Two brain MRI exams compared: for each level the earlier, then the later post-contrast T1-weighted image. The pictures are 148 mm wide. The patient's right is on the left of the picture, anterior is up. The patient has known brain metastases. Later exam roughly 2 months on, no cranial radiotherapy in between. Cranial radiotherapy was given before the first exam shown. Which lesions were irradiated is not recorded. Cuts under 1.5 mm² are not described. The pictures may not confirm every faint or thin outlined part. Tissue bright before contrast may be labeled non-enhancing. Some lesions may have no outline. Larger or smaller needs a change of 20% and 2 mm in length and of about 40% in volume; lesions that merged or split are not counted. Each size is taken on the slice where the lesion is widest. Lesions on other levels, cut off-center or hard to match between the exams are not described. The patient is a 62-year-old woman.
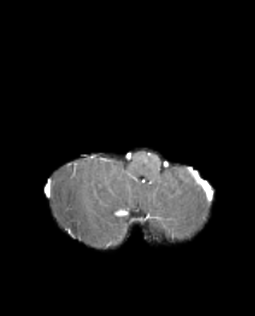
Level 1, earlier: lesion in the right medial cerebellum, 9 mm.
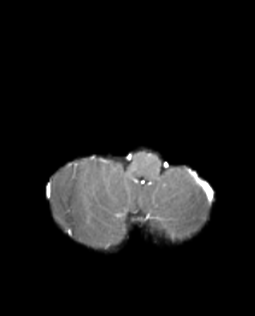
Level 1, later: the lesion in the right medial cerebellum has shrunk from 9 to 7 mm (volume 0.15 to 0.08 mL).
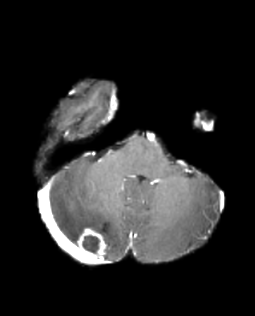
Level 2, earlier: lesion in the right cerebellar hemisphere, 20 mm.
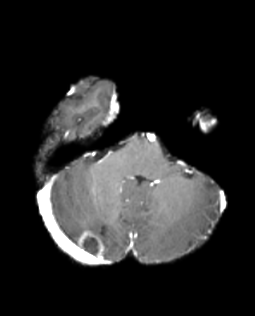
Level 2, later: the lesion in the right cerebellar hemisphere measures 19 mm, previously 20 mm (volume 2.4 to 1.8 mL).
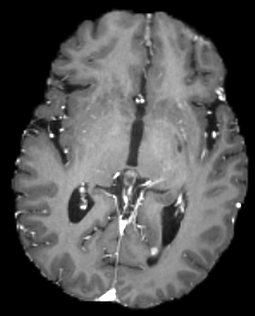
Level 3, earlier: lesion in the left occipital lobe, 6 mm.
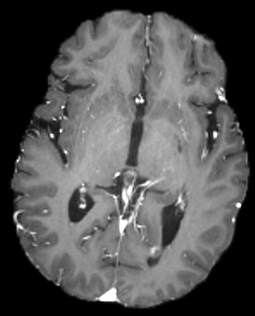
Level 3, later: the lesion in the left occipital lobe measures 8 mm, previously 6 mm (volume 0.07 to 0.15 mL).
- Among the lesions described: one smaller.